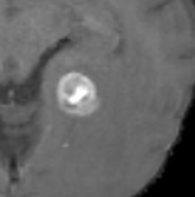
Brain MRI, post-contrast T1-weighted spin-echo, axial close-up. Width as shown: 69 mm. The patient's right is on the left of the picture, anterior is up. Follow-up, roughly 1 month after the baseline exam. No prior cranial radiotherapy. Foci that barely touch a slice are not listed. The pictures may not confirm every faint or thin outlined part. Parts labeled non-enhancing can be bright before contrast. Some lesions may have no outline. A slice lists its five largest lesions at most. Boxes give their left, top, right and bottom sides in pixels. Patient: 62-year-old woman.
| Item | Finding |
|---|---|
| Lesion 1 | enhancing lesion near the tentorium on the left, 16 × 14 mm, non-enhancing center; box left=57, top=73, right=93, bottom=117 |